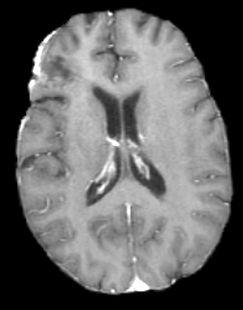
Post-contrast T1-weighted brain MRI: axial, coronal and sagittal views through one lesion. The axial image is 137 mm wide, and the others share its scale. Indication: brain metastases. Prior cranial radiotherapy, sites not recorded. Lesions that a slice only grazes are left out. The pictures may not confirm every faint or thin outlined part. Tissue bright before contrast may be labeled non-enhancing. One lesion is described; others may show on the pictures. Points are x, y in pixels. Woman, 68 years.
Axial: 14 mm long and up to 5 mm thick, faint, (44, 78).
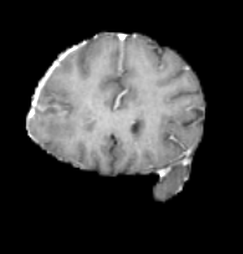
Coronal: 18 × 12 mm in three parts, faint, parts at (41, 109) and (62, 114) and (53, 107).
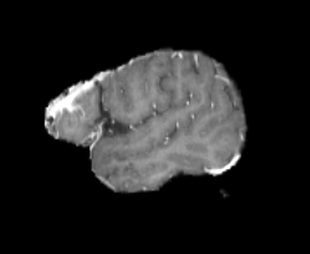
Sagittal: 11 × 8 mm, (75, 107).
Findings: There is enhancement along the surgical cavity in the right frontal lobe. It extends over 14 mm in the axial plane and 10 mm in height; volume 0.40 mL.